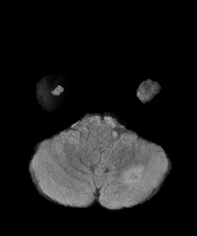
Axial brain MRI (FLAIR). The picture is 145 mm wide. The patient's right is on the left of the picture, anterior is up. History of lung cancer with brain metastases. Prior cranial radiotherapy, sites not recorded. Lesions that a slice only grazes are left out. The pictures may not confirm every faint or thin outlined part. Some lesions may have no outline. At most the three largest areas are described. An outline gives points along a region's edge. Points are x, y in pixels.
A lesion of 10 × 8 mm in the left cerebellar hemisphere has surrounding bright signal, in keeping with edema, over 15 × 10 mm. Extent of the bright signal: outline 133,168 141,169 142,175 140,177 138,173 132,173 128,176 128,179 132,183 126,183 125,175 128,170 131,170.